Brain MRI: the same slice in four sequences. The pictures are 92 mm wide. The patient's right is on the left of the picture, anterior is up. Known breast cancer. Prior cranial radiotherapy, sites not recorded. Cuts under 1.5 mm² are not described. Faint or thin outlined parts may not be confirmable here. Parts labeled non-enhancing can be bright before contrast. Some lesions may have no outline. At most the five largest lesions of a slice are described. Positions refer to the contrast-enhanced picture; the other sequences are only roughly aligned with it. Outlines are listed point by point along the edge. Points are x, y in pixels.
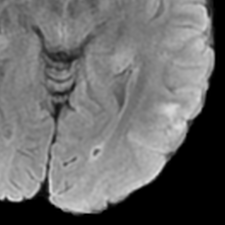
T2 FLAIR image.
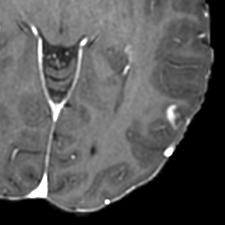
Post-contrast T1-weighted image.
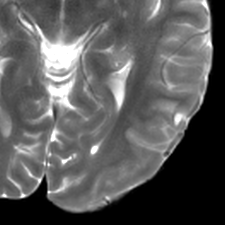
T2-weighted image.
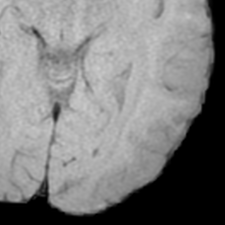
Unenhanced T1-weighted image.
Findings: An enhancing lesion in the left temporal lobe measures 11 × 8 mm. Its center does not enhance. Edema of 5 × 4 mm is outlined next to it on this slice. Location in the picture: outline 171,103 178,103 178,112 186,116 176,132 164,116.
Impression: Enhancing metastasis in the left temporal lobe.